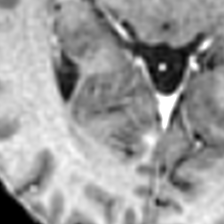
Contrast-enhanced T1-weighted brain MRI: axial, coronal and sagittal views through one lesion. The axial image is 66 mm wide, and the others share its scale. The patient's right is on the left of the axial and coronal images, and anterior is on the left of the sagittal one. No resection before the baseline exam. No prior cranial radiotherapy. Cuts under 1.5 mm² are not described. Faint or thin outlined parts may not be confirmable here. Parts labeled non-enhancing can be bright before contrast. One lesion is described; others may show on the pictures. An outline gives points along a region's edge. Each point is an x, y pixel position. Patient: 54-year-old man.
Axial: 6 × 5 mm, outline (146, 130) (155, 130) (159, 136) (155, 147) (145, 147) (142, 144) (142, 136).
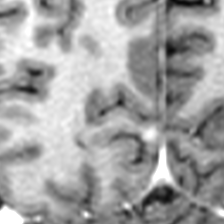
Coronal: 6 × 5 mm, outline (151, 125) (156, 126) (159, 136) (155, 142) (145, 142) (142, 131).
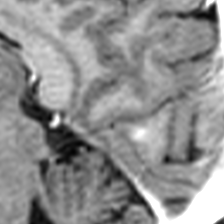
Sagittal: 6 × 5 mm, outline (136, 125) (143, 125) (147, 129) (147, 139) (144, 142) (129, 138) (130, 129).
Findings: The images show a metastasis in the paramedian parieto-occipital region. Overall size: 6 × 5 mm axially, 5 mm craniocaudally; volume 0.07 mL.